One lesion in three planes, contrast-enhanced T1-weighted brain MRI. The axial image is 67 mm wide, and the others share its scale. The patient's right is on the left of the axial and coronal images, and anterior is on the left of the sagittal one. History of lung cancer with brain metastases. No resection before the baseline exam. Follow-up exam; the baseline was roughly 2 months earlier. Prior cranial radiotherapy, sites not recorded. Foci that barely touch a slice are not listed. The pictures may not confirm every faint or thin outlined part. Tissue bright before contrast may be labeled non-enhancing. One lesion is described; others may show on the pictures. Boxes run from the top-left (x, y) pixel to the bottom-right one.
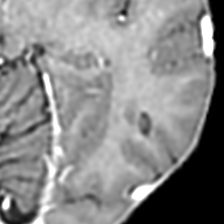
Axial: 2 mm, faint, box (140, 105) to (147, 111).
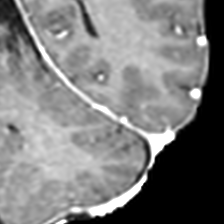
Coronal: 2 mm, faint, box (140, 65) to (146, 70).
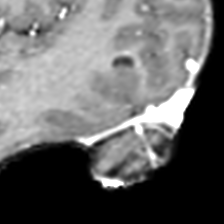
Sagittal: 2 mm, faint, box (105, 65) to (111, 70).
There is enhancement along the surgical cavity in the left temporal lobe. It extends over 9 mm in the axial plane and 1 mm in height; volume 0.009 mL.